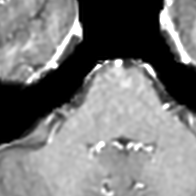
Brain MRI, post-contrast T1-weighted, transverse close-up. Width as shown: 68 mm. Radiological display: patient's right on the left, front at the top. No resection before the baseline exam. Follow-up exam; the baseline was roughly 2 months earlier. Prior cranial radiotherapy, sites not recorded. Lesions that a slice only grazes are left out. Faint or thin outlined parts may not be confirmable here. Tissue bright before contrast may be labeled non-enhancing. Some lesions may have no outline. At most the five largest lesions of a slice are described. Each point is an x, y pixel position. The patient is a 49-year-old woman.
Findings: There is a faint lesion in the brainstem, measuring 6 × 4 mm. Position: (127, 83).
Impression: Poorly enhancing lesion in the brainstem.